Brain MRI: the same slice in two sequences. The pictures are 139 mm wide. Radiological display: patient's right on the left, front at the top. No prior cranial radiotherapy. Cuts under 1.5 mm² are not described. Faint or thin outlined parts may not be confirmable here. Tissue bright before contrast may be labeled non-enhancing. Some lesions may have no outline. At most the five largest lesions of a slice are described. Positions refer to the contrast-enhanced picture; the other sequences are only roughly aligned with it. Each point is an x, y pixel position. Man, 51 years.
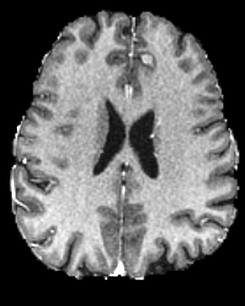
Post-contrast T1-weighted image.
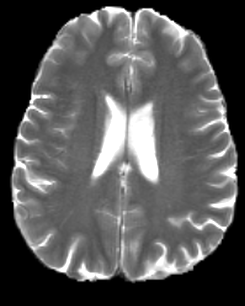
T2-weighted image.
{"lesion 1": "enhancing nodule in the left frontal lobe, 9 × 7 mm; (147, 59)"}